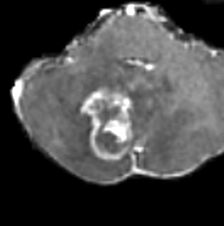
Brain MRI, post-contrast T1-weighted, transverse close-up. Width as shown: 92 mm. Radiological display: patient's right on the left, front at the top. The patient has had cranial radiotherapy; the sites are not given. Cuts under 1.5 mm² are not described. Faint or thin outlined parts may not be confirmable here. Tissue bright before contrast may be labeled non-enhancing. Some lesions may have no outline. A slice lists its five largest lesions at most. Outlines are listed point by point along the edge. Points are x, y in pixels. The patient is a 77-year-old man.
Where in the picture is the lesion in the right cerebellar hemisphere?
Outline 100,86 123,91 134,102 134,140 118,167 89,151 89,119 80,104.
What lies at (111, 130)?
In the right cerebellar hemisphere there is a ring-enhancing metastasis, 34 × 22 mm. A rim of enhancement surrounds a non-enhancing core.